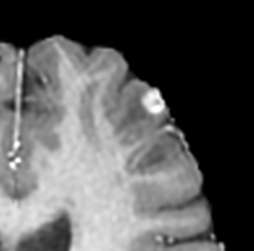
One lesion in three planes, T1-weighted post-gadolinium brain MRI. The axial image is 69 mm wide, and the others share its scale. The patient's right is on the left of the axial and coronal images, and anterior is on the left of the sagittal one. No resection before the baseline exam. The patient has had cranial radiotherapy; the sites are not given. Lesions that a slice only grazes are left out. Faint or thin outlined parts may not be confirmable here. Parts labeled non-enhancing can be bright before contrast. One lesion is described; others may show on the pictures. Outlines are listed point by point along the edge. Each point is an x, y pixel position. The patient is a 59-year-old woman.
Axial: 8 × 6 mm, outline (148, 87) (160, 89) (165, 102) (165, 111) (160, 116) (149, 115) (141, 104) (141, 94).
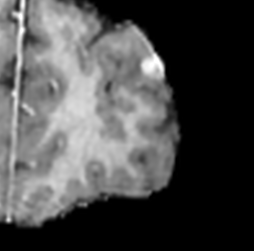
Coronal: 8 × 7 mm, outline (145, 56) (159, 56) (164, 60) (165, 75) (162, 79) (153, 80) (141, 75) (141, 60).
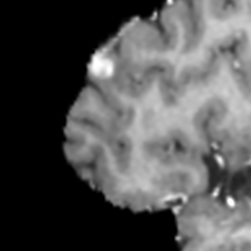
Sagittal: 8 × 7 mm, outline (96, 55) (116, 58) (115, 78) (98, 81) (86, 71).
{"lesion": "metastasis in the left frontal lobe", "size": "8 × 6 mm axial, 6 mm high, 0.19 mL"}